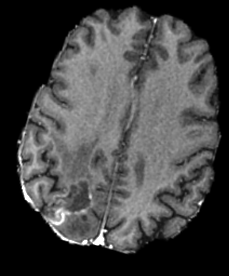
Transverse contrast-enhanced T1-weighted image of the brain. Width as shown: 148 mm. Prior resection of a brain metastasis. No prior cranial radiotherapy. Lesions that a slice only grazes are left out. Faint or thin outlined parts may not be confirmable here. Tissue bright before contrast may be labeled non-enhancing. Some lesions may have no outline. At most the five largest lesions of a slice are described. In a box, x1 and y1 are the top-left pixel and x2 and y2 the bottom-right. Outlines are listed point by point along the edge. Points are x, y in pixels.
There is a surgical cavity in the right parietal lobe, 32 × 22 mm on this slice. Position: outline 78,181 83,182 87,188 90,206 75,215 59,207 54,210 54,218 48,218 44,203 55,198 66,198 68,187. Enhancing tissue at the cavity margin, 24 × 20 mm in three parts, lies in the right parietal lobe. Position: parts at outline 60,206 64,210 70,212 71,216 68,217 62,225 52,225 49,219 52,219 54,217 55,212 53,209 and outline 65,193 68,193 67,198 52,198 52,195 62,195 and (82, 211). In the right parietal lobe there is enhancing tissue at the cavity margin, 3 mm. Position: box x1=89 y1=195 x2=93 y2=199.